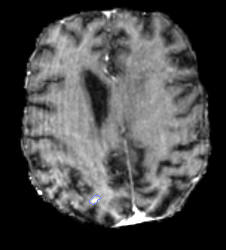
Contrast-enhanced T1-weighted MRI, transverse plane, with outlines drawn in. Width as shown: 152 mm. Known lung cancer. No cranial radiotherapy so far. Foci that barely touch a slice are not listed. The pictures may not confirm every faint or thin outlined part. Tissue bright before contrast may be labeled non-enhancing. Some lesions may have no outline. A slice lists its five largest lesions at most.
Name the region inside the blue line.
An enhancing lesion in the right parietal lobe measures 8 × 4 mm.